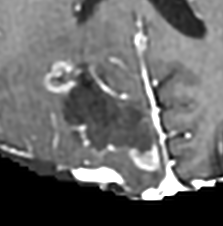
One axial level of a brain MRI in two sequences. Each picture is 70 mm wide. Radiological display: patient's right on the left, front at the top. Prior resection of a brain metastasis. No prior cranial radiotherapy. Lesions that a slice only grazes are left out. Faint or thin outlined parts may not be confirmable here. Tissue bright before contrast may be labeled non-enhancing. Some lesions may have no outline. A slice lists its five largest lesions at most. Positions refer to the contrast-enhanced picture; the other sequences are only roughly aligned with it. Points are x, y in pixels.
T1-weighted post-gadolinium image.
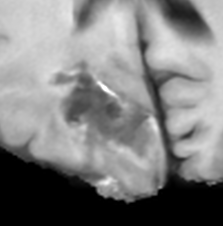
Unenhanced T1-weighted image.
Findings: There is a surgical cavity in the right parieto-occipital region, 39 × 21 mm on this slice. Position: (106, 124). Enhancement along the surgical cavity, 47 × 15 mm in two parts, lies in the right frontoparietal region. Location in the picture: parts at (61, 64) and (149, 161). Enhancement along the surgical cavity in the right cerebral hemisphere measures 3 mm. In the picture: (124, 96).
Impression: Enhancing tissue at the cavity margin in the right frontoparietal region.